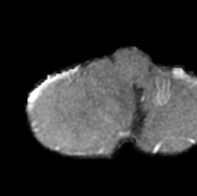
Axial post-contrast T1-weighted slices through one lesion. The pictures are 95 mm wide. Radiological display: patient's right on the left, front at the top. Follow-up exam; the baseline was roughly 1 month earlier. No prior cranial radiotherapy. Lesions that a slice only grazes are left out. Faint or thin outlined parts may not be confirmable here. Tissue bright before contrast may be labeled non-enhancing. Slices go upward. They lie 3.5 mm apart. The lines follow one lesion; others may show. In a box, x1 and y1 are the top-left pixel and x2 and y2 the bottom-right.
Slice 1: the lesion has no outline here.
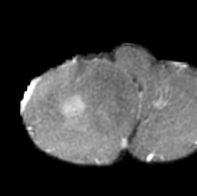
Slice 2: 21 × 15 mm, box x1=59 y1=92 x2=91 y2=133.
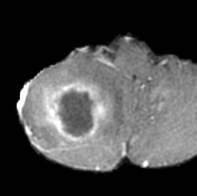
Slice 3: 33 × 28 mm, with a non-enhancing core, box x1=43 y1=82 x2=105 y2=143.
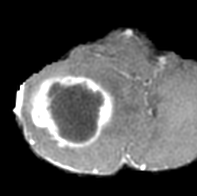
Slice 4: 41 × 37 mm, with a non-enhancing core, box x1=30 y1=75 x2=113 y2=149.
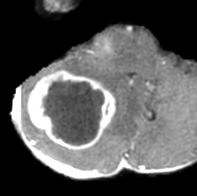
Slice 5: 43 × 38 mm, with a non-enhancing core, box x1=27 y1=71 x2=116 y2=151.
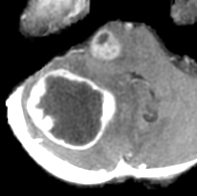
Slice 6: 44 × 40 mm, with a non-enhancing core, box x1=25 y1=68 x2=116 y2=151.
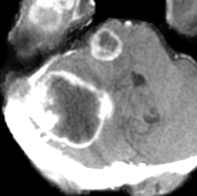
Slice 7: 44 × 39 mm, with a non-enhancing core, box x1=24 y1=71 x2=114 y2=149.
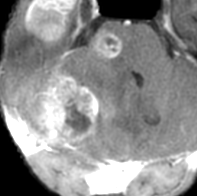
Slice 8: 34 × 29 mm, with a non-enhancing core, box x1=42 y1=75 x2=100 y2=142.
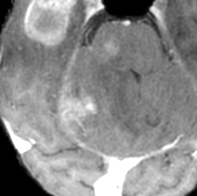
Slice 9: 23 × 20 mm, box x1=58 y1=82 x2=97 y2=129.
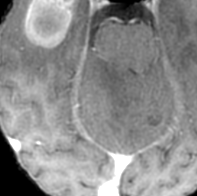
Slice 10: the lesion has no outline here.
The images show a ring-enhancing lesion in the right posterior fossa. Overall size: 44 × 40 mm axially, 29 mm craniocaudally; volume 22 mL. About 48% of the lesion does not enhance.